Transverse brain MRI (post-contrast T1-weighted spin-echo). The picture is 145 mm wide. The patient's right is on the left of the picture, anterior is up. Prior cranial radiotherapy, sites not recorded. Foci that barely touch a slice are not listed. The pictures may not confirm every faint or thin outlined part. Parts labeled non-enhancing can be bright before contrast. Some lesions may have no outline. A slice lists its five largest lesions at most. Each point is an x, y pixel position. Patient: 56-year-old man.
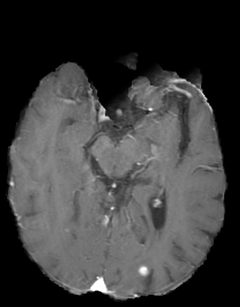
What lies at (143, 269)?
In the left parieto-occipital region there is a lesion, 8 × 7 mm. It has a part labeled non-enhancing.
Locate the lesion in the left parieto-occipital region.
(143, 269).